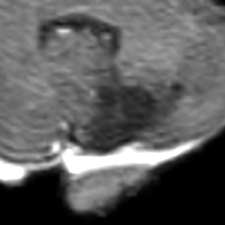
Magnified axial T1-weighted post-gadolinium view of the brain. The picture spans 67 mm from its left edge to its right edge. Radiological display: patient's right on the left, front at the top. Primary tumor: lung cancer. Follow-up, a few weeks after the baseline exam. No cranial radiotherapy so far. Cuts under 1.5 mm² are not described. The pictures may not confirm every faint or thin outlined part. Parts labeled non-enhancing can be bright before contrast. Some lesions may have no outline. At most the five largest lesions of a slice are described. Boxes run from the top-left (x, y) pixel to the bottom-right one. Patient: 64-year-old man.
There is a surgical cavity in the left cerebellar hemisphere, 37 × 21 mm on this slice. Position: box (77, 76) to (187, 154).